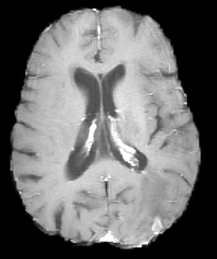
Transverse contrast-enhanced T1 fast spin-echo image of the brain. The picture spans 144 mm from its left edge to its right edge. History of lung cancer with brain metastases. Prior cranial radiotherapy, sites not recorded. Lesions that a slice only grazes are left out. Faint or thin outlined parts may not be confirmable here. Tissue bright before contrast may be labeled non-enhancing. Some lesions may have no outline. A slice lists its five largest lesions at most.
- An enhancing metastasis, 10 × 7 mm, lies in the left parieto-occipital region.